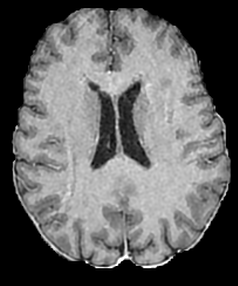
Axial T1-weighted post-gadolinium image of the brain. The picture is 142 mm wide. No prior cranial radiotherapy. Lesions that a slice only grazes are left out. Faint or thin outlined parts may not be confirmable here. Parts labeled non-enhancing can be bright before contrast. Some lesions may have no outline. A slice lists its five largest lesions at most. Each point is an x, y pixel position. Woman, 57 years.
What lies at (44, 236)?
There is a sheet-like enhancing lesion over the right cerebral hemisphere, measuring 90 mm from end to end in four parts.